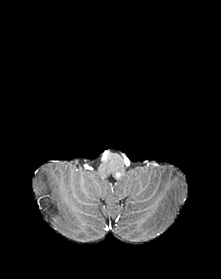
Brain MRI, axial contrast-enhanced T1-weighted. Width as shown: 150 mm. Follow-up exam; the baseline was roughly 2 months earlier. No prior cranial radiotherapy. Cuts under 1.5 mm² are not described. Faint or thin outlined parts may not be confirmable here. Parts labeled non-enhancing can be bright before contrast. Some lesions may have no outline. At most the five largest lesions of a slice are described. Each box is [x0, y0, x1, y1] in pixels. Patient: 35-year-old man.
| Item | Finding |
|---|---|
| Lesion 1 | enhancing lesion in the posterior fossa, near the midline, 5 × 5 mm; box [115, 172, 121, 179] |